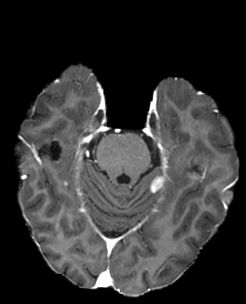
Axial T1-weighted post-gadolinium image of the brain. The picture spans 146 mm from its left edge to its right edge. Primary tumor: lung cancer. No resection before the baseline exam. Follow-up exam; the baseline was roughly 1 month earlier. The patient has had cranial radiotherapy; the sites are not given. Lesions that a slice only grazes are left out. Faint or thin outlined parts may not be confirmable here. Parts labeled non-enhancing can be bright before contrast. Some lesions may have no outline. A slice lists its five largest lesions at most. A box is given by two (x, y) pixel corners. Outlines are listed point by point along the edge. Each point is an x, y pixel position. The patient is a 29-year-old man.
{"lesions on this slice": 2, "lesion 1": "enhancing nodule in the right temporal lobe, 2 mm; box (65, 182)-(67, 186)", "lesion 2": "enhancing metastasis near the tentorium on the left, 12 × 8 mm; outline (157, 175) (165, 178) (165, 185) (153, 195) (148, 187)"}